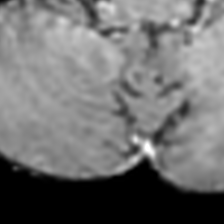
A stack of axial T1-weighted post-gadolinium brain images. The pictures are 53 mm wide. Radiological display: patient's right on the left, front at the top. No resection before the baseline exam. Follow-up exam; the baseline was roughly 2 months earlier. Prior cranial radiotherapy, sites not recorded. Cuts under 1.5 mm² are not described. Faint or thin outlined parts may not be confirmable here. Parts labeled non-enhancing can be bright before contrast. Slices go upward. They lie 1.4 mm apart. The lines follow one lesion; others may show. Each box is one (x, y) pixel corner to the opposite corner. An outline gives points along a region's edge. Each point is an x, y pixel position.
Slice 1: the lesion has no outline here.
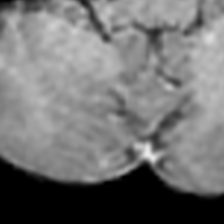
Slice 2: 4 mm, faint, box (96, 157) to (111, 170).
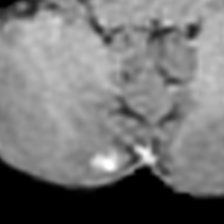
Slice 3: 9 × 6 mm, outline 108,149 119,149 125,155 122,169 116,173 91,172 86,159.
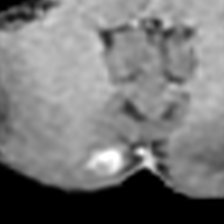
Slice 4: 12 × 9 mm, with a non-enhancing core, outline 118,143 127,143 128,148 123,154 122,172 116,178 97,178 84,168 91,149.
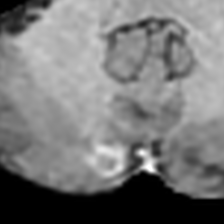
Slice 5: 11 × 10 mm, with a non-enhancing core, outline 94,143 121,143 128,147 128,163 116,178 97,178 88,167 87,156.
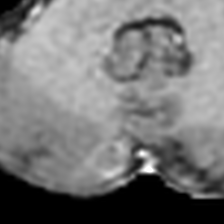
Slice 6: 12 × 9 mm, with a non-enhancing core, outline 97,142 131,144 129,166 119,179 97,179 84,164.
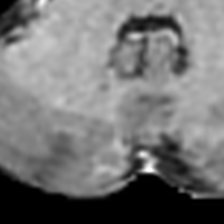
Slice 7: 10 × 8 mm, with a non-enhancing core, outline 118,138 128,149 128,169 116,178 102,178 94,173 93,159.
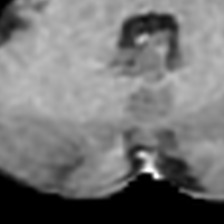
Slice 8: 9 × 6 mm, faint, outline 119,140 125,149 123,161 126,169 122,173 105,173 102,171 102,156.
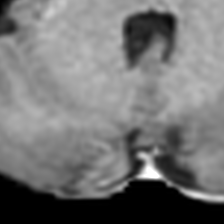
Slice 9: the lesion has no outline here.
Findings: The images show an enhancing nodule in the right cerebellar hemisphere. It measures 12 × 9 mm in the axial plane and 10 mm in total height, with a volume of 0.46 mL. About 18% of the lesion does not enhance.